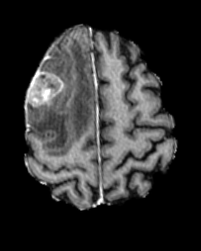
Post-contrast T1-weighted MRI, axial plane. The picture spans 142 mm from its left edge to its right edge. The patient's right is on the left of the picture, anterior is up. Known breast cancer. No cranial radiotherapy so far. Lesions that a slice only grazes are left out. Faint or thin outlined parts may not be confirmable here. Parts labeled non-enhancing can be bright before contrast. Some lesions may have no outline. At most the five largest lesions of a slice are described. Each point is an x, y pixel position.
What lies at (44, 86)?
An enhancing metastasis in the right frontal lobe measures 46 × 25 mm. It is partly non-enhancing.
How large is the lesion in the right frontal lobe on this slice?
About 46 × 25 mm.